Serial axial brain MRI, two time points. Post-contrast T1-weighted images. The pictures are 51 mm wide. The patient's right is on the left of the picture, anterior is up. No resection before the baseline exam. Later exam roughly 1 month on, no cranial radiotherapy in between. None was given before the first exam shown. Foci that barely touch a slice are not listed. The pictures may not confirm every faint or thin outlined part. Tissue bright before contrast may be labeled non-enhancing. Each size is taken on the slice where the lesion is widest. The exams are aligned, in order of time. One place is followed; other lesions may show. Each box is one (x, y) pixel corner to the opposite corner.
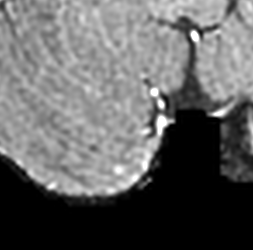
First exam: 2 mm, 0.006 mL, box (114, 165) to (124, 175).
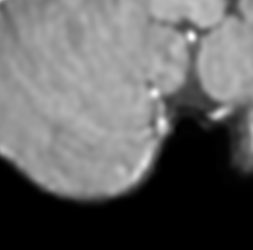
Second exam: 4 mm, 0.02 mL, faint, box (114, 162) to (127, 176).
Findings: A lesion in the right cerebellar hemisphere is followed. On the second exam, it measures 4 mm, previously 2 mm (volume 0.006 to 0.02 mL).